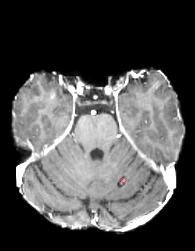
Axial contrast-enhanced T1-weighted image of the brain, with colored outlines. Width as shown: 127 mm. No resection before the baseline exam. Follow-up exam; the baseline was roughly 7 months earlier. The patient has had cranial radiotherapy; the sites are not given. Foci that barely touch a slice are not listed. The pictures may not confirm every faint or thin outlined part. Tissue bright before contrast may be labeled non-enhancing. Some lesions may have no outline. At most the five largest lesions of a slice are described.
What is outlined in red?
A lesion in the left cerebellar hemisphere measures 3 mm. Its enhancement is faint at this level.